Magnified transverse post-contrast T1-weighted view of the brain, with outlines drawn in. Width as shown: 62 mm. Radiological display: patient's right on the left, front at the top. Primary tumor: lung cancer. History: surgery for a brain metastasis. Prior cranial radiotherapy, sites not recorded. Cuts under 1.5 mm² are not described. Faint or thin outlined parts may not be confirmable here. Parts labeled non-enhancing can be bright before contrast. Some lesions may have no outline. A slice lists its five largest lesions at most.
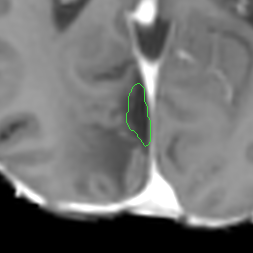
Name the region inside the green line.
There is a surgical cavity in the paramedian parieto-occipital region, 15 × 6 mm on this slice.